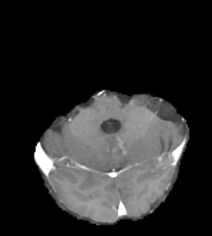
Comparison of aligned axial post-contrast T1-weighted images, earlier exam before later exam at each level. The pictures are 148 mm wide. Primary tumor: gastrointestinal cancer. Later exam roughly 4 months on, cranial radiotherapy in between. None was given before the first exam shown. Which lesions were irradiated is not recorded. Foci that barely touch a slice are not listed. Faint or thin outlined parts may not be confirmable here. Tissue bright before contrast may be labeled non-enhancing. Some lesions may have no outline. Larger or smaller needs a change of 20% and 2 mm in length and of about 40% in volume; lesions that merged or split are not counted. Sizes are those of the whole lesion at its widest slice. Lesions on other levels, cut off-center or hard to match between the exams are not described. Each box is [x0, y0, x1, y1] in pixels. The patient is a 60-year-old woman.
Level 1, earlier: lesion in the cerebellum near the midline, 16 mm.
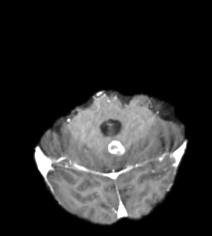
Level 1, later: the lesion in the cerebellum near the midline has a volume of 0.56 mL, previously 0.36 mL.
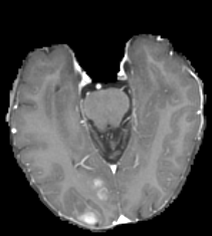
Level 2, earlier: lesion in the right parieto-occipital region, 22 mm.
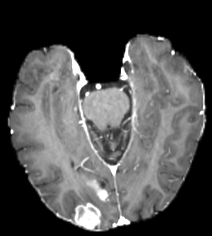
Level 2, later: the lesion in the right parieto-occipital region has a volume of 4.7 mL, previously 3.5 mL.
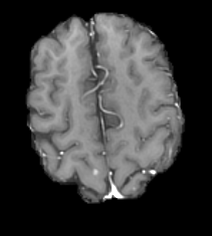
Level 3, earlier: lesion in the right frontoparietal region, 6 mm, box [93, 169, 98, 177]; lesion in the left frontoparietal region, 4 mm, faint, box [134, 187, 136, 191].
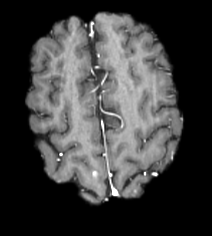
Level 3, later: the lesion in the right frontoparietal region measures 7 mm, previously 6 mm (volume 0.07 to 0.09 mL), box [92, 168, 98, 177]; the lesion in the left frontoparietal region measures 4 mm, previously 4 mm (volume 0.01 to 0.02 mL), box [134, 189, 137, 194].
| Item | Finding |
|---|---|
| Lesions described | 4 |